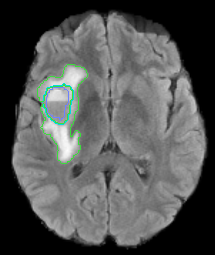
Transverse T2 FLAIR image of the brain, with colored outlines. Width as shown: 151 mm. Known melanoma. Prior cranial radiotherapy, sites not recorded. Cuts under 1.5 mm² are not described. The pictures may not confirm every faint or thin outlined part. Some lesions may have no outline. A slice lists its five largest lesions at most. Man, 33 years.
Cyan: tumor; blue: non-enhancing core; green: FLAIR-bright signal (edema or treatment change).
A lesion, 28 × 20 mm, lies in the right cerebral hemisphere. Surrounding edema measures 69 × 36 mm on this slice.